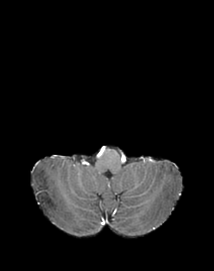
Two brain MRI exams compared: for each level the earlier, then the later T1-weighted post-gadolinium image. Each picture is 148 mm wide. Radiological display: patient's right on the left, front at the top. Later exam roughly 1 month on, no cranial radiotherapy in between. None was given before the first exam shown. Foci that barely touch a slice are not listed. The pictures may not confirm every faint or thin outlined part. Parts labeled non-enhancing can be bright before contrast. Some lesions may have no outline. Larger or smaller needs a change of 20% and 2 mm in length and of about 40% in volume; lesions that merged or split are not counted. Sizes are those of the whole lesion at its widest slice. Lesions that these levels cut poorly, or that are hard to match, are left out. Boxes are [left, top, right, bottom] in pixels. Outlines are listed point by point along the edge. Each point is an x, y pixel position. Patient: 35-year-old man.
Level 1, earlier: no lesion outlined.
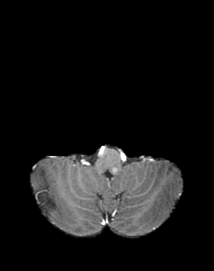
Level 1, later: the lesion in the posterior fossa, near the midline is new, measuring 5 mm, outline 113,167 118,168 117,174 114,174 112,172.
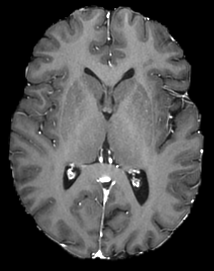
Level 2, earlier: no lesion outlined.
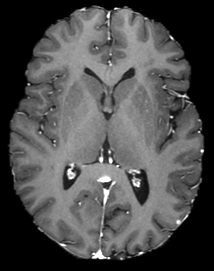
Level 2, later: the lesion in the left cerebral hemisphere was not there before and measures 4 mm, box [177, 220, 180, 224].
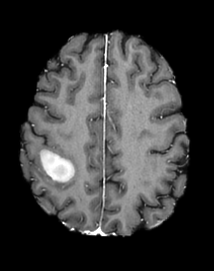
Level 3, earlier: lesion in the right frontoparietal region, 32 mm.
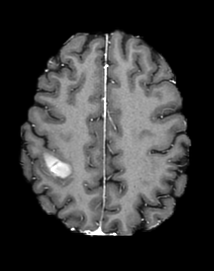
Level 3, later: the lesion in the right frontoparietal region measures 26 mm, previously 32 mm (volume 8.4 to 4.3 mL).
Findings: Among the lesions described: two new.